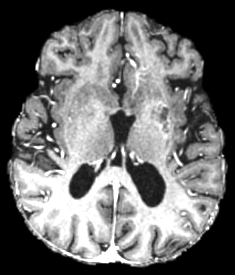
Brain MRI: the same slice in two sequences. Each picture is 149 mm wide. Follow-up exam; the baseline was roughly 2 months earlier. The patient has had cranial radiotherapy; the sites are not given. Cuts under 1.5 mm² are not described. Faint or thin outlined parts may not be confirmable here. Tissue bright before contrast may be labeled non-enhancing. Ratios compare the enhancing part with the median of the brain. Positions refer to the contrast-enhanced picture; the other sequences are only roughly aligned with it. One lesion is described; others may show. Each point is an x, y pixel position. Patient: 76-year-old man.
T1-weighted post-gadolinium image.
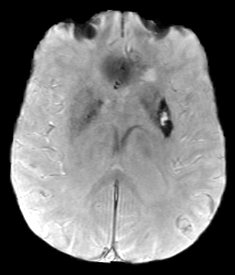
Susceptibility-weighted image.
- There is a lesion in the left deep gray matter, measuring 24 × 11 mm. It has a part labeled non-enhancing. Location in the picture: (161, 119).